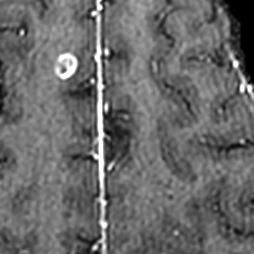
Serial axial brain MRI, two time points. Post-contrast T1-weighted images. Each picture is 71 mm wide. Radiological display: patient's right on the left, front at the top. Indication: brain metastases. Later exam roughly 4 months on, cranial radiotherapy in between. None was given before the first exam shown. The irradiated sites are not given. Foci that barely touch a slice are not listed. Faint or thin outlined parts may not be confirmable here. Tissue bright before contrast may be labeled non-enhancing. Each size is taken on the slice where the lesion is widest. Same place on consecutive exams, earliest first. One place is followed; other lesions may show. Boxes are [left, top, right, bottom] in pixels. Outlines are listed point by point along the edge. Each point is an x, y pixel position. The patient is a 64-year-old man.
First exam: 8 × 7 mm, 0.19 mL, outline 61,54 73,54 80,61 79,70 68,80 57,79 54,73 54,61.
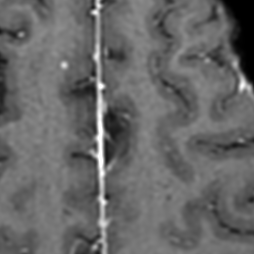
Second exam: 3 mm, 0.01 mL, box [62, 59, 70, 70].
Findings: A lesion in the right frontal lobe is followed. On the second exam, it is smaller: 3 mm, previously 8 mm (volume 0.19 to 0.01 mL).
Impression: Smaller lesion in the right frontal lobe.